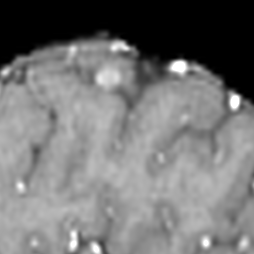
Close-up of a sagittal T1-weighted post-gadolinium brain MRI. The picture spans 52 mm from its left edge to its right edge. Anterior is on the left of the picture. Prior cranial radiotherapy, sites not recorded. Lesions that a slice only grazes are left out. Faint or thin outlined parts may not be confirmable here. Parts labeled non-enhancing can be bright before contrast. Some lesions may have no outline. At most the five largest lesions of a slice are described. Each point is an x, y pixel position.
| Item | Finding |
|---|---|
| Lesion 1 | enhancing nodule in the left parietal lobe, 6 × 5 mm; (108, 76) |